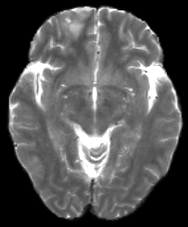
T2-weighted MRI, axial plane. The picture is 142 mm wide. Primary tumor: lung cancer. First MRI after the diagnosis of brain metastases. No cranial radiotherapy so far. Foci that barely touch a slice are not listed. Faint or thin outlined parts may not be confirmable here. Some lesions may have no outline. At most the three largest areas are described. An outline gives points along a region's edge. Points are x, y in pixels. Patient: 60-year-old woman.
Edema of 22 × 16 mm is seen at this level, with no outlined lesion in it. Extent of the bright signal: outline 60,19 71,19 84,26 80,40 72,41 60,32 58,23.